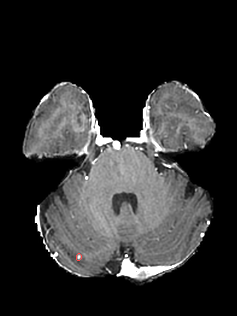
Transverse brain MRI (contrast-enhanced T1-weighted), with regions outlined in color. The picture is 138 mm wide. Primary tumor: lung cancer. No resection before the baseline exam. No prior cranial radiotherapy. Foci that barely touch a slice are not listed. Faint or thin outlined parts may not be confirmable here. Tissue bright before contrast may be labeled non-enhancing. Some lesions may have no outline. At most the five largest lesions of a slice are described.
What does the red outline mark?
In the right cerebellar hemisphere there is a metastasis, 4 mm.